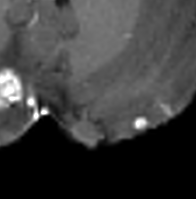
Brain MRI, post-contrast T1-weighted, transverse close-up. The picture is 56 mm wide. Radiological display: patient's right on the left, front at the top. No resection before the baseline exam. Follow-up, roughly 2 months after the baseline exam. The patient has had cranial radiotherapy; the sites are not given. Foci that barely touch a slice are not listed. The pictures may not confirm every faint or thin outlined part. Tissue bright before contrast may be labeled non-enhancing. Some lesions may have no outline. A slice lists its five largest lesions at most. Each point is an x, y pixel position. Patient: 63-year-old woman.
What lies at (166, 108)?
An enhancing metastasis in the left cerebellar hemisphere measures 3 mm.